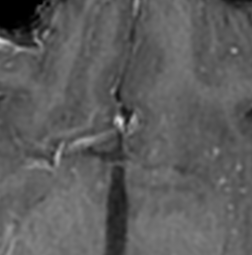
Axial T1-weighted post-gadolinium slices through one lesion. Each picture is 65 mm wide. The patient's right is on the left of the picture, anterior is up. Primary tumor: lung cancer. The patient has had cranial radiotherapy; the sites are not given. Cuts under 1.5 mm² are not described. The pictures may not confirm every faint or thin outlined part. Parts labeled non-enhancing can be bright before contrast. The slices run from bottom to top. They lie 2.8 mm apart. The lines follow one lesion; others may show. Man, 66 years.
Slice 1: the lesion has no outline here.
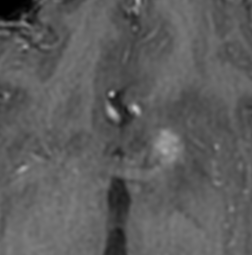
Slice 2: 7 × 6 mm.
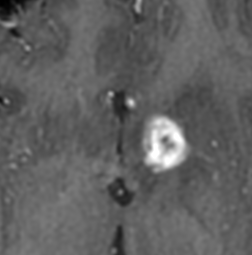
Slice 3: 16 × 13 mm.
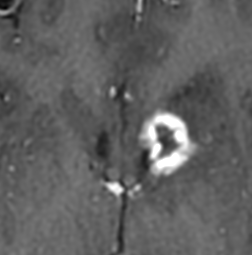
Slice 4: 18 × 15 mm, with a non-enhancing core.
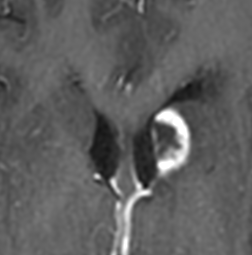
Slice 5: 18 × 11 mm, with a non-enhancing core.
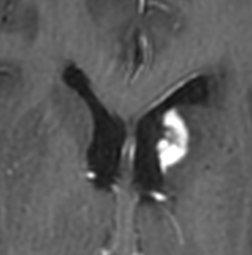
Slice 6: 17 × 9 mm.
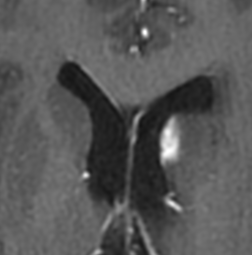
Slice 7: 13 × 7 mm.
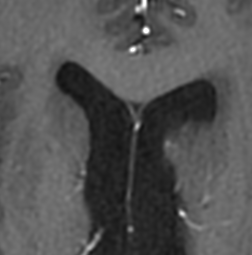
Slice 8: 3 mm.
Findings: The images show a metastatic lesion in the left deep gray matter. It measures 18 × 15 mm in the axial plane and 18 mm in total height, with a volume of 1.9 mL. The non-enhancing core makes up 14% of its volume.